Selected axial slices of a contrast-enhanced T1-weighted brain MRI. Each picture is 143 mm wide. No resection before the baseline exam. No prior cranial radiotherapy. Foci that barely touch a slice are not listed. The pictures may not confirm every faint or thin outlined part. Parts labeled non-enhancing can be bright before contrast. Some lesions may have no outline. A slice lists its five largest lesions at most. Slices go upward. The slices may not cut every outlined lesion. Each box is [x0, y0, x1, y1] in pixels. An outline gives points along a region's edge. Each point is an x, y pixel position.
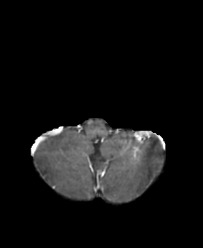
Slice 1: Enhancing lesion in the left cerebellar hemisphere, 14 × 7 mm.
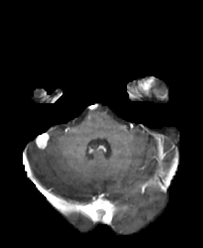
Slice 2: Metastasis in the right cerebellar hemisphere, 12 × 10 mm.
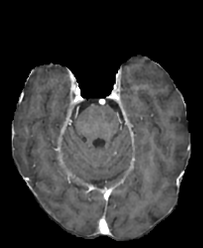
Slice 3: Enhancing nodule in the left medial cerebellum, 3 mm.
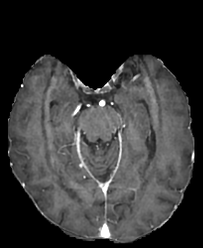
Slice 4: Enhancing metastasis near the tentorium on the right, 4 mm.
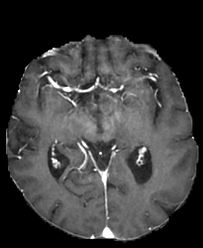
Slice 5: No metastasis is outlined at this level.
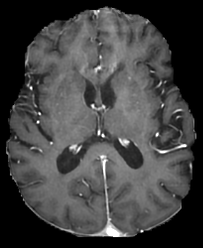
Slice 6: No lesion marked on this slice.
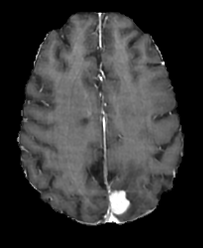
Slice 7: Metastatic lesion in the left parietal lobe, 19 × 17 mm.
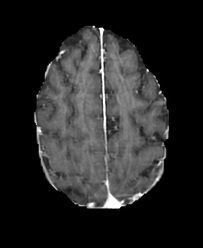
Slice 8: No lesion marked on this slice.
- Five metastases are outlined on this exam, with a total volume of 3.7 mL.
- The largest by volume, 19 × 17 mm, is in the left parietal lobe.